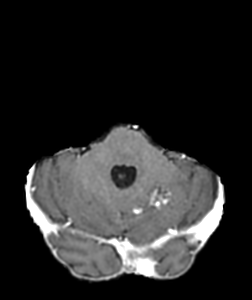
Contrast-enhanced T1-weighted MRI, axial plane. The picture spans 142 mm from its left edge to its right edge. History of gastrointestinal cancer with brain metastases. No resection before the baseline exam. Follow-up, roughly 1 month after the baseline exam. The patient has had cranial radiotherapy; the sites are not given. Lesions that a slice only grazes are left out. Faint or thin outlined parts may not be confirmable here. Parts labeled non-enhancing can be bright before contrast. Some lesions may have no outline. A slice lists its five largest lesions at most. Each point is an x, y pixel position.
Findings: A resection cavity of 14 × 10 mm lies in the left cerebellar hemisphere. Position: (162, 188). Enhancing tissue at the cavity margin in the left medial cerebellum measures 7 × 5 mm. In the picture: (136, 210). Enhancement along the surgical cavity in the left posterior fossa measures 16 × 12 mm in three parts. Position: parts at (151, 203) and (163, 188) and (169, 193).
Impression: Enhancing tissue at the cavity margin in the left posterior fossa.